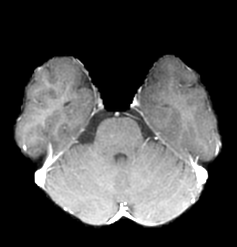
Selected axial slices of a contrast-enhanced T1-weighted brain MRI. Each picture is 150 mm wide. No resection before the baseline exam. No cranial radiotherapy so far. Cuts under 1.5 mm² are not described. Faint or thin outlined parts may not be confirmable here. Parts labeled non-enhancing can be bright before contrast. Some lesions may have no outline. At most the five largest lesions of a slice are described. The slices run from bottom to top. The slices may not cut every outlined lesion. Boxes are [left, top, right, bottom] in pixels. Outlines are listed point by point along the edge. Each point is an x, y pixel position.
Slice 1: Faint lesion in the brainstem, 3 mm, (111, 136).
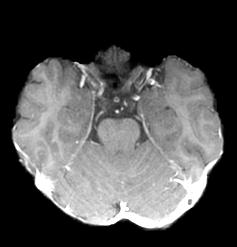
Slice 2: Faint lesion in the right temporal lobe, 3 mm, (53, 140).
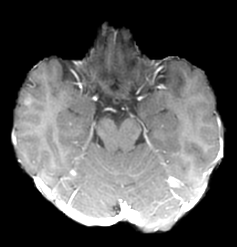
Slice 3: Enhancing lesion in the right temporal lobe, 6 × 5 mm, (27, 101).
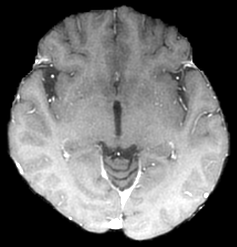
Slice 4: Faint lesion near the tentorium on the right, 2 mm, (108, 201).
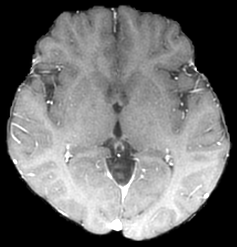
Slice 5: Poorly enhancing lesion in the right cerebral hemisphere, 2 mm, (74, 167).
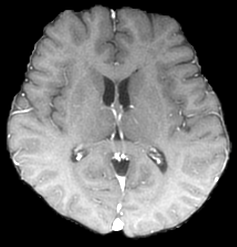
Slice 6: Poorly enhancing lesion in the right parieto-occipital region, 5 × 4 mm, (65, 200).
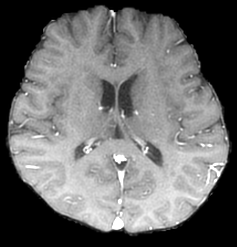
Slice 7: Poorly enhancing lesion in the left frontal lobe, 4 mm, (142, 59).
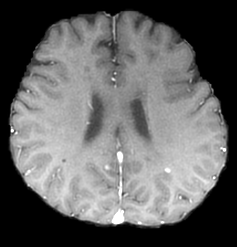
Slice 8: Metastasis in the right cerebral hemisphere, 4 mm, (107, 167); metastasis in the left parietal lobe, 5 mm, (168, 170).
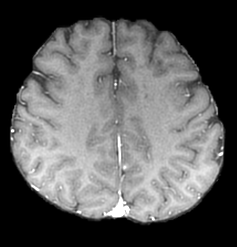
Slice 9: Metastasis in the paramedian parietal region, 4 mm, (125, 166).
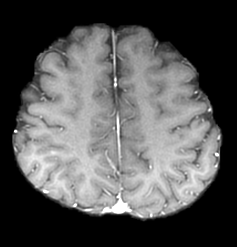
Slice 10: Enhancing nodule in the right parietal lobe, 4 mm, (52, 152).
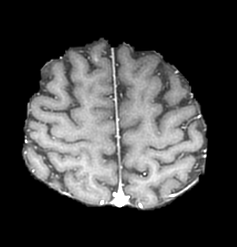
Slice 11: Enhancing metastasis in the right frontal lobe, 4 mm, (95, 58).
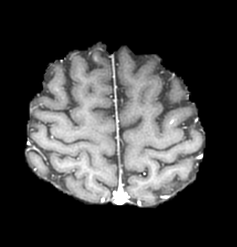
Slice 12: Metastasis in the right frontal lobe, 4 mm, (95, 58); enhancing lesion in the left frontal lobe, 4 mm, (172, 120).
- Outlined metastases on these slices: 13.
- The largest by volume lies in the right temporal lobe and measures 6 × 5 mm.